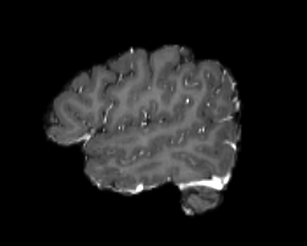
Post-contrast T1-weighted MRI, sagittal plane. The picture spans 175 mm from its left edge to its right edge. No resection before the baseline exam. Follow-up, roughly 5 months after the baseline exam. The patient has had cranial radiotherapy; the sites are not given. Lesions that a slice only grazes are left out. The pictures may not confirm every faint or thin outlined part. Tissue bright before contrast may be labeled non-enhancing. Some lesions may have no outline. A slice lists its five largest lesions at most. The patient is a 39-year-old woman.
- There is a metastasis in the right temporal lobe, measuring 5 × 4 mm.